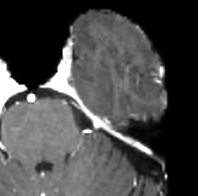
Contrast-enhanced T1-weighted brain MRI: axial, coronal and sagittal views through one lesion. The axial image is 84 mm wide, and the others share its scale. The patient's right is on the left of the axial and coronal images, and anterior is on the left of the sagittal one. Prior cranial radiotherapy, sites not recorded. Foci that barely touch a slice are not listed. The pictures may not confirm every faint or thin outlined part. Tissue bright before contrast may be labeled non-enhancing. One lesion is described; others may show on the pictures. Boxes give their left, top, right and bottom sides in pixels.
Axial: 10 × 7 mm, box left=150, top=61, right=166, bottom=85.
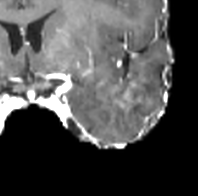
Coronal: 14 mm from end to end in two parts, parts at box left=142, top=116, right=149, bottom=123 and box left=150, top=109, right=165, bottom=127.
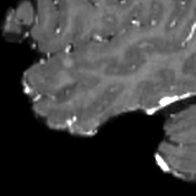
Sagittal: 9 × 6 mm, box left=58, top=116, right=80, bottom=130.
- There is a plaque-like enhancing deposit over the left temporal region.
- It extends over 10 mm in the axial plane and 10 mm in height; volume 0.20 mL.